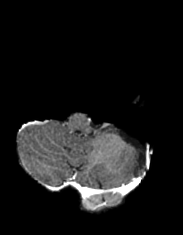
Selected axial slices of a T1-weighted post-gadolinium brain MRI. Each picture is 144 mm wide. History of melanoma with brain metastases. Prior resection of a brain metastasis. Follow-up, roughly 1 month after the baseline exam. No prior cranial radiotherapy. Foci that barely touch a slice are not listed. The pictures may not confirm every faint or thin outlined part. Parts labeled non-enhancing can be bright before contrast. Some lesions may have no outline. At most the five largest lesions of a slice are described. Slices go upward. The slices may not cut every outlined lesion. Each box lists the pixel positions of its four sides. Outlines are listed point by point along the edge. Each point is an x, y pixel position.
Slice 1: No metastasis recorded here.
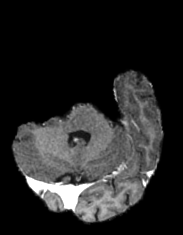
Slice 2: No metastasis is outlined at this level.
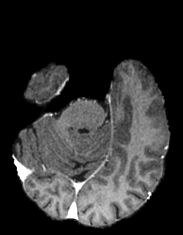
Slice 3: No metastasis is outlined at this level.
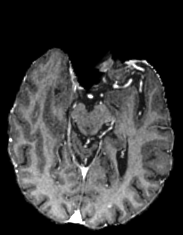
Slice 4: Enhancing nodule in the left parieto-occipital region, 5 × 4 mm.
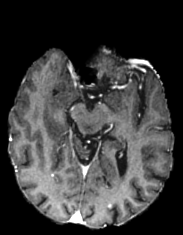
Slice 5: Enhancing lesion in the right temporo-occipital region, 4 mm; enhancing nodule in the left parieto-occipital region, 4 mm.
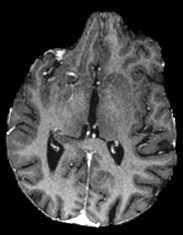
Slice 6: Enhancing metastasis at the surface of the left frontal lobe, 5 × 4 mm.
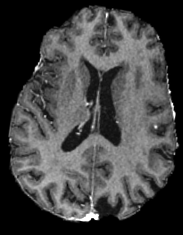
Slice 7: Metastasis in the left frontoparietal region, 5 mm.
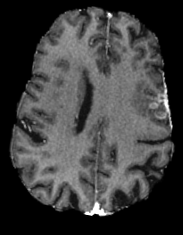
Slice 8: Enhancing tissue at the cavity margin in the left frontal lobe, 22 mm long and up to 7 mm thick; surgical cavity in the left frontal lobe, 9 × 7 mm.
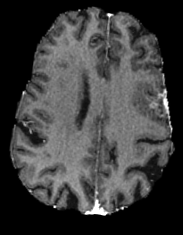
Slice 9: Metastasis in the left parietal lobe, 3 mm; enhancement along the surgical cavity in the left frontal lobe, 20 mm long and up to 7 mm thick; surgical cavity in the left frontal lobe, 13 × 6 mm.
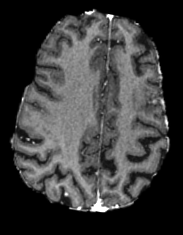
Slice 10: Faint lesion in the right parietal lobe, 4 mm, box left=31, top=182, right=35, bottom=186; metastasis in the right parietal lobe, 5 × 4 mm; ring-enhancing lesion at the surface of the right frontal lobe, 8 × 7 mm; enhancement along the surgical cavity in the left frontal lobe, 4 mm; enhancing tissue at the cavity margin in the left frontal lobe, 8 × 3 mm.
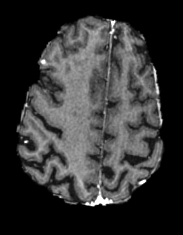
Slice 11: Enhancing lesion in the right frontal lobe, 5 × 5 mm.
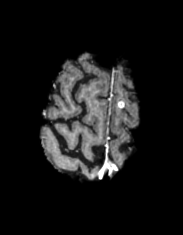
Slice 12: Enhancing metastasis in the left frontal lobe, 7 × 6 mm.
Ten metastases are outlined on this exam, with a total volume of 0.76 mL. The largest by volume lies in the left frontal lobe and measures 7 × 6 mm. Surgical cavity in the left frontal lobe, 14 × 7 mm, with 1.3 mL of enhancing tissue at its margin.